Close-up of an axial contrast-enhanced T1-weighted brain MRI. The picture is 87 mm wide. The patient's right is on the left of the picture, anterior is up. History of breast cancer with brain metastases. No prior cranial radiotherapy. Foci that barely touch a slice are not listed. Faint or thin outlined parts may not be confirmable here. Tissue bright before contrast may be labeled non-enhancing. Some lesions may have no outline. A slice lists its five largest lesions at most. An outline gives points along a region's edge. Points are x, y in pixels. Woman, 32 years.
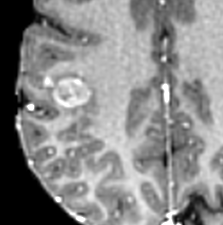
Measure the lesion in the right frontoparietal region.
About 21 × 13 mm.
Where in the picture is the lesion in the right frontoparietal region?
Outline (69, 76) (81, 78) (93, 90) (93, 96) (82, 106) (61, 107) (57, 105) (57, 102) (53, 99) (53, 89) (46, 87) (42, 82) (44, 78) (50, 78) (54, 83) (56, 83) (60, 78).